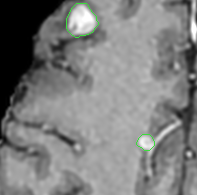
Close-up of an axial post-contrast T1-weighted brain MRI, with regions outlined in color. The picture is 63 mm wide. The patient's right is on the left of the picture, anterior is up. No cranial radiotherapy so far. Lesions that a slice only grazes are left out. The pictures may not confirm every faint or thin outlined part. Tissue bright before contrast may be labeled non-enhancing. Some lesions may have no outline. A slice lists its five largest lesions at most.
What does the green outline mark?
In the right frontal lobe there is an enhancing lesion, 11 × 10 mm. There is an enhancing metastasis in the right frontal lobe, measuring 6 × 5 mm.